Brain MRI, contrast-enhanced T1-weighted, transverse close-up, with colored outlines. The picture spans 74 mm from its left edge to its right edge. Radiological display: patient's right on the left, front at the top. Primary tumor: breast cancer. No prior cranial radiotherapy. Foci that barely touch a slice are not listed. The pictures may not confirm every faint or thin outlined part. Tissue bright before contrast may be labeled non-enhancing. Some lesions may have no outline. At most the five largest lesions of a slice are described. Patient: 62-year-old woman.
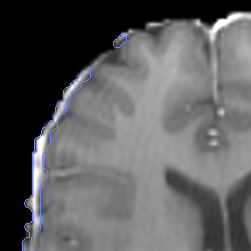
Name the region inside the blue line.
There is a thin, surface-based enhancing metastasis over the right cerebral hemisphere, measuring 57 mm long and up to 4 mm thick in the part shown. A faint lesion at the surface of the right frontal lobe measures 4 mm.